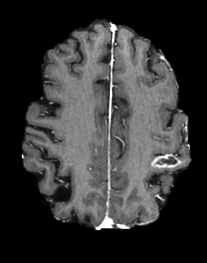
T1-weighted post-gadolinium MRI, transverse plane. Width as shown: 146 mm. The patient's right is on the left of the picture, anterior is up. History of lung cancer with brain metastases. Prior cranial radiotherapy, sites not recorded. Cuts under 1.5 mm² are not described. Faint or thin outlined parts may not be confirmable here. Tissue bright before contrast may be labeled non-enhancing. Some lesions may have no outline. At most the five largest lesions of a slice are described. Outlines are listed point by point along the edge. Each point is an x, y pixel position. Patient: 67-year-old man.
{"lesion 1": "enhancing metastasis in the left frontoparietal region, 22 × 11 mm, rim-enhancing; outline (165, 154) (174, 154) (183, 163) (175, 168) (150, 167) (153, 159)"}